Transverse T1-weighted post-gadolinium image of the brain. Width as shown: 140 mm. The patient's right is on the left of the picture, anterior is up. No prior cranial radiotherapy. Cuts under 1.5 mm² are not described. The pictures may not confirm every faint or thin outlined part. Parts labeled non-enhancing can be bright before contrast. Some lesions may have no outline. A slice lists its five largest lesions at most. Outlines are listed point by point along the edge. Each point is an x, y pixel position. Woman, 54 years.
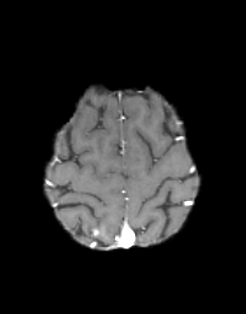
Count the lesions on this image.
One: 9 × 6 mm in the right parietal lobe.
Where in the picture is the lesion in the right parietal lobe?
Outline (86, 227) (98, 227) (100, 231) (98, 237) (92, 237) (89, 232) (86, 231).
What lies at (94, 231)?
In the right parietal lobe there is a centrally non-enhancing metastasis, 9 × 6 mm. It has a non-enhancing center.